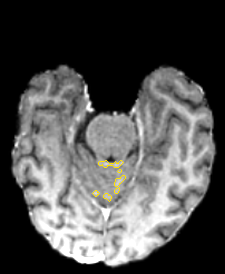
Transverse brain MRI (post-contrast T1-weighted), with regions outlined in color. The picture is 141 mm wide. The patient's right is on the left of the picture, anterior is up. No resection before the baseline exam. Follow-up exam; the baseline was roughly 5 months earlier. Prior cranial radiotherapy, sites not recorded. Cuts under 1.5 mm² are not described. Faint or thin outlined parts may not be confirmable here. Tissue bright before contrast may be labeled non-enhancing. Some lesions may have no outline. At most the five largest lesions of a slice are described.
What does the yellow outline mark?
In the cerebellum near the midline there is an enhancing nodule, 4 mm. A metastasis, 15 × 4 mm, lies in the posterior fossa, near the midline. There is a poorly enhancing lesion in the cerebellum near the midline, measuring 5 × 4 mm. A metastatic lesion in the left cerebellar hemisphere measures 12 × 5 mm in two parts. In the cerebellum near the midline there is a lesion, 2 mm. It barely stands out from the surrounding brain here.